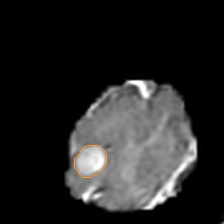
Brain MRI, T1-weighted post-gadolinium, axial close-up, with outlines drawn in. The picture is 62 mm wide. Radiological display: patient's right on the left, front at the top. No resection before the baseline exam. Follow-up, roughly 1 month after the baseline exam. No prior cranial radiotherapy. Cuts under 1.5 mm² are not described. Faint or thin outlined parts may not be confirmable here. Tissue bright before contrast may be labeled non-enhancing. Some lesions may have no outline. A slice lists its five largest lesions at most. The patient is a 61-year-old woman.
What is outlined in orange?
A metastasis, 10 × 8 mm, lies in the right temporal lobe.